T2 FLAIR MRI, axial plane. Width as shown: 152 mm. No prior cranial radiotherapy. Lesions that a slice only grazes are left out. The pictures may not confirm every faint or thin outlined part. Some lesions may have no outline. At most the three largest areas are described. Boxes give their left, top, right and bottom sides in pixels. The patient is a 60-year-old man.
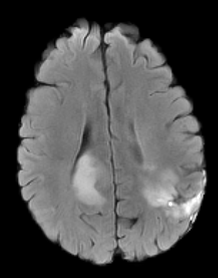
{"edema 1": "40 × 27 mm; box left=71, top=153, right=107, bottom=208", "edema 2": "34 × 27 mm in the left parieto-occipital region; box left=143, top=168, right=179, bottom=216"}